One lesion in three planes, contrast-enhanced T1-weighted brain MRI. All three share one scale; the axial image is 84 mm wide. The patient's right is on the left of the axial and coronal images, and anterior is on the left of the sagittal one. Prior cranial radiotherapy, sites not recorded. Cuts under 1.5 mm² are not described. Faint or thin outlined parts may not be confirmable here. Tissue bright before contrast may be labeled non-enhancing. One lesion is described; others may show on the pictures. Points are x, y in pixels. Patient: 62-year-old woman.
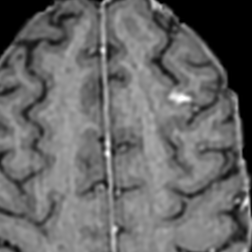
Axial: 8 × 5 mm, (178, 97).
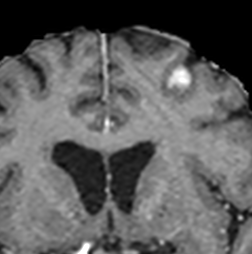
Coronal: 9 × 8 mm, (180, 77).
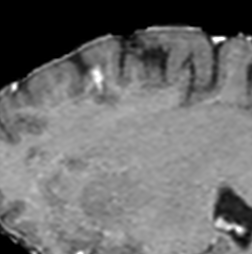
Sagittal: 9 × 6 mm, (97, 77).
- There is an enhancing nodule in the left frontal lobe.
- It measures 8 × 5 mm in the axial plane and 9 mm in total height, with a volume of 0.15 mL.